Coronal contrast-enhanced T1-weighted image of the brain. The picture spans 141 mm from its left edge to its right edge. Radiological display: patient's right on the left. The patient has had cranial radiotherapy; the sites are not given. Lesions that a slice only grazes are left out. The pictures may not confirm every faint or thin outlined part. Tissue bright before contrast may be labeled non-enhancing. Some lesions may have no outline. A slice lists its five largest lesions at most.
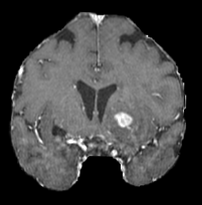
In the left deep gray matter there is an enhancing metastasis, 14 × 12 mm.